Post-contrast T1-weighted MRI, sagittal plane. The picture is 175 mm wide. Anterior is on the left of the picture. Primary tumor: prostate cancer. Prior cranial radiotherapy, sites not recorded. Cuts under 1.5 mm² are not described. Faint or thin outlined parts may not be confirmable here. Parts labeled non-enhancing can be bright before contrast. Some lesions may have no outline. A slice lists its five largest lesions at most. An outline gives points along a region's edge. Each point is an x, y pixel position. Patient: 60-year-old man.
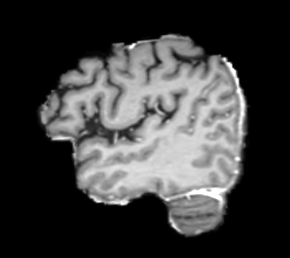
There is a sheet-like enhancing lesion over the right cerebral hemisphere, measuring 117 mm from end to end in three parts. Location in the picture: parts at outline (108, 192) (113, 192) (119, 198) (132, 198) (129, 200) (127, 205) (109, 205) (93, 200) (95, 195) (99, 198) (102, 198) and outline (222, 57) (230, 62) (236, 71) (238, 84) (241, 86) (242, 93) (244, 94) (244, 122) (248, 127) (245, 130) (245, 137) (241, 142) (237, 140) (237, 137) (242, 134) (237, 129) (239, 125) (237, 119) (238, 114) (241, 112) (241, 107) (238, 104) (240, 100) (236, 94) (237, 89) (236, 86) (234, 85) (235, 81) (230, 75) (232, 72) (224, 64) (224, 60) and outline (236, 156) (241, 156) (241, 160) (237, 161). Over the right frontoparietal region there is a sheet-like enhancing lesion, 29 mm long and up to 3 mm thick. It is faint on this slice. In the picture: outline (167, 35) (176, 35) (191, 38) (189, 41) (184, 41) (181, 38) (178, 38) (174, 40) (168, 39) (162, 41) (152, 41) (149, 43) (143, 42) (145, 39) (152, 39) (153, 40).